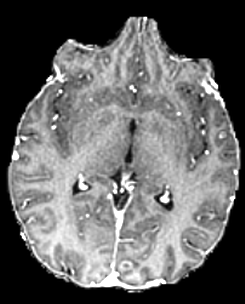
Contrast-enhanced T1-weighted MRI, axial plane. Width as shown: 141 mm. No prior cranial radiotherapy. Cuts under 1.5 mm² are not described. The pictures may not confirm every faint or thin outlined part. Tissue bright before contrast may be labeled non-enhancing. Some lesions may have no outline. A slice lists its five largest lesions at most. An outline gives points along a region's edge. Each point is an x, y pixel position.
- A poorly enhancing lesion, 9 × 8 mm, lies in the left parieto-occipital region. Location in the picture: outline 121,261 131,261 133,263 133,270 129,272 120,271 119,264 121,263.